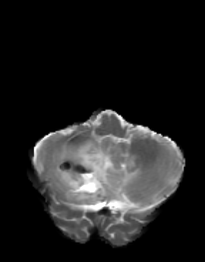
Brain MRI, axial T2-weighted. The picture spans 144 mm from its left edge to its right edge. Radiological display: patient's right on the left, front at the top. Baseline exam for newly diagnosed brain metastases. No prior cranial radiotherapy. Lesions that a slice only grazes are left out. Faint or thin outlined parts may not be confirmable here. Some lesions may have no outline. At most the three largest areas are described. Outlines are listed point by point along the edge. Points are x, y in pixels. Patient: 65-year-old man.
Bright signal of 61 × 46 mm borders the surgical cavity in the right cerebellar hemisphere. Extent of the bright signal: outline (93, 138) (100, 140) (106, 153) (113, 155) (116, 166) (118, 157) (122, 160) (127, 154) (133, 154) (135, 165) (141, 167) (141, 175) (119, 200) (99, 198) (97, 203) (81, 200) (68, 187) (67, 173) (92, 176) (97, 167) (83, 168) (73, 160) (70, 163) (57, 161) (57, 154) (67, 145) (78, 145).